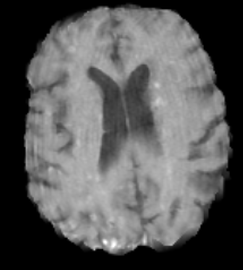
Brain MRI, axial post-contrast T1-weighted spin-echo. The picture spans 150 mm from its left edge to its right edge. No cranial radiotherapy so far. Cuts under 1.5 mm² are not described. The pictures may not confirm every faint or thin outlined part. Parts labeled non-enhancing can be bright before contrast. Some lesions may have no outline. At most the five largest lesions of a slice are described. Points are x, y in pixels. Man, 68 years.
- A metastasis, 11 × 7 mm in two parts, lies in the right parieto-occipital region. Position: parts at (106, 240) and (116, 241).